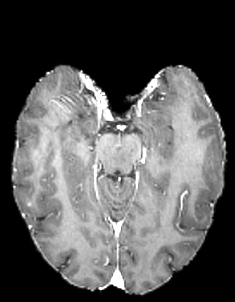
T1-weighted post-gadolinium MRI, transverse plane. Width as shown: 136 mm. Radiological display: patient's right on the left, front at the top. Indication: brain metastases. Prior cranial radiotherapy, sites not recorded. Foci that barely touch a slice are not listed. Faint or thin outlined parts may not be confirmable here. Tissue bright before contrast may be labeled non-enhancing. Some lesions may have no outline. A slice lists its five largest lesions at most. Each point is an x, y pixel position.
- There is an enhancing nodule in the right temporal lobe, measuring 3 mm. Position: (29, 203).